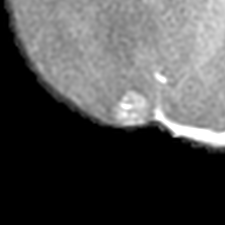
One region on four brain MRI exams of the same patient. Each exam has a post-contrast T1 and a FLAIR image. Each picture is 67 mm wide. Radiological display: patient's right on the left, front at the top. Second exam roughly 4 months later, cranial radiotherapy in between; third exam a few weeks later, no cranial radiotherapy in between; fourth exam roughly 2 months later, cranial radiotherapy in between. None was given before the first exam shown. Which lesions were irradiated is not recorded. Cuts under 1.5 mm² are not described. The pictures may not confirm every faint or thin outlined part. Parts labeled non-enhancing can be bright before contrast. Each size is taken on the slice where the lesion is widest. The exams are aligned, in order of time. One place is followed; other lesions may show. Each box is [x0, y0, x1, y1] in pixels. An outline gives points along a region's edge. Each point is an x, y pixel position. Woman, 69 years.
First exam: 12 × 10 mm, 0.46 mL, outline 128,91 135,91 147,99 147,113 139,126 125,126 114,113 116,104.
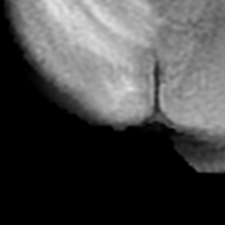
First exam, FLAIR: edema 12 × 10 mm at this level, 0.85 mL in all.
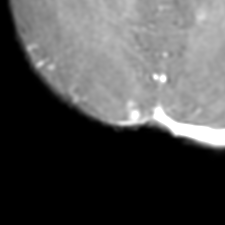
Second exam: 7 × 4 mm, 0.06 mL, outline 129,97 138,103 137,108 143,114 137,122 127,120.
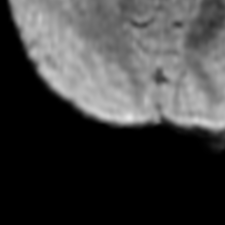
Second exam, FLAIR image.
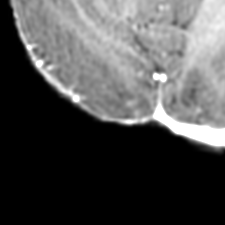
Third exam: 3 mm, 0.02 mL in two parts, parts at box [128, 100, 133, 105] and box [133, 109, 141, 118].
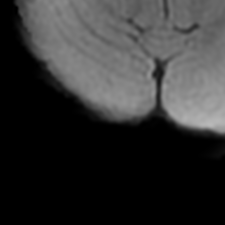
Third exam, FLAIR image.
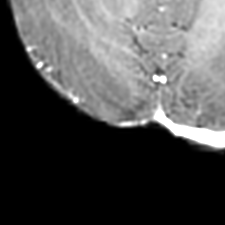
Fourth exam: no lesion outlined at this place.
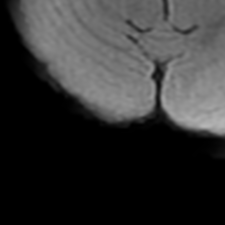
Fourth exam, FLAIR image.
Findings: A lesion in the right cerebellar hemisphere is followed. On the second exam, it has shrunk from 12 to 7 mm. On the third exam, it has a volume of 0.02 mL, previously 0.06 mL. On the fourth exam, it is no longer outlined (previously 3 mm).
Impression: Lesion in the right cerebellar hemisphere: no longer outlined.